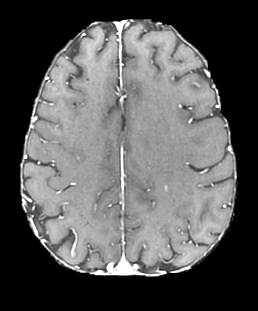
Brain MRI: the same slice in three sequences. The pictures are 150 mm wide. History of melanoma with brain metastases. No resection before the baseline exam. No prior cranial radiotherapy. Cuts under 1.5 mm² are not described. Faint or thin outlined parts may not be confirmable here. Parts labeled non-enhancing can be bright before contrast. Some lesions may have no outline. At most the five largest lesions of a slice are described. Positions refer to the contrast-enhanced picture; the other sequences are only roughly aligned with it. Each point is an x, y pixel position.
Post-contrast T1-weighted image.
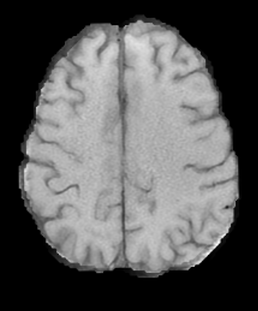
Unenhanced T1-weighted image.
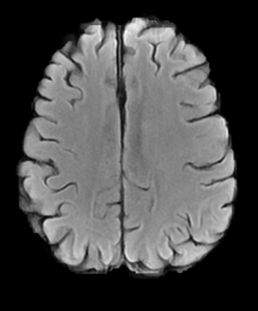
FLAIR image.
{"lesion 1": "lesion in the left frontoparietal region, 5 mm, faint; (165, 187)"}